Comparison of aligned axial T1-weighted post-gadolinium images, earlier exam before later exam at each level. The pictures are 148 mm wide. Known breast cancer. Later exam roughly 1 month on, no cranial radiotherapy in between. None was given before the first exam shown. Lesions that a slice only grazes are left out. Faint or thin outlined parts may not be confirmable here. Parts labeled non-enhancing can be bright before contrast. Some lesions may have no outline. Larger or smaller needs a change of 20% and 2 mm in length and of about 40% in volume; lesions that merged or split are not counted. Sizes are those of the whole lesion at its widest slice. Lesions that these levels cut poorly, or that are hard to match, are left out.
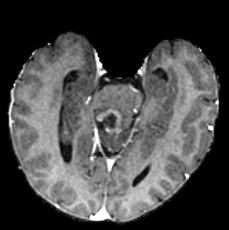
Level 1, earlier: lesion in the posterior fossa, near the midline, 19 mm.
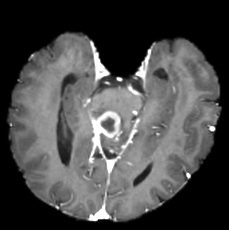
Level 1, later: the lesion in the posterior fossa, near the midline measures 20 mm against 19 mm before (volume 1.7 to 2.5 mL).
Findings: Lesions described: one.